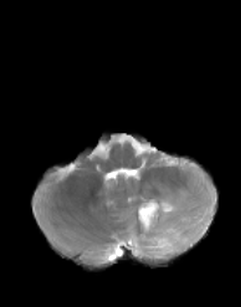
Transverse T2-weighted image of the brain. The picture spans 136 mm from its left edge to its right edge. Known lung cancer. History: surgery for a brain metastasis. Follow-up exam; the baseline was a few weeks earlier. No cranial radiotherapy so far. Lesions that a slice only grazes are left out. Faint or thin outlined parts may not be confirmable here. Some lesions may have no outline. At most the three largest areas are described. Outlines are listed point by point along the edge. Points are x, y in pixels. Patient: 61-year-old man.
{"edema 1": "43 × 37 mm in the left cerebellar hemisphere; outline (160, 185) (174, 198) (179, 195) (182, 198) (184, 210) (180, 215) (184, 236) (180, 245) (168, 255) (156, 255) (152, 250) (137, 253) (133, 251) (132, 243) (124, 230) (127, 213) (123, 204) (128, 201) (128, 189) (137, 186) (147, 190) (147, 197) (136, 208) (138, 237) (144, 239) (147, 230) (159, 219) (159, 213) (171, 211) (169, 204) (155, 201)", "edema 2": "19 × 18 mm in the right cerebellar hemisphere; outline (102, 186) (106, 186) (108, 189) (112, 189) (112, 191) (118, 195) (115, 203) (108, 204) (105, 208) (105, 215) (109, 216) (109, 220) (101, 219) (98, 216) (93, 215) (88, 207) (89, 203) (96, 203) (98, 201) (97, 190)"}